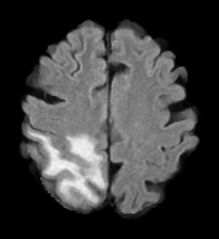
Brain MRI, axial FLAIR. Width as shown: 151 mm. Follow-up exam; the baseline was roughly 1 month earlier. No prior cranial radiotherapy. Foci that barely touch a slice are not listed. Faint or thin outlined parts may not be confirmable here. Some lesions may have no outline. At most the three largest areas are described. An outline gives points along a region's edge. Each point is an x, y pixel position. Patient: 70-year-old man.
An area of bright signal 64 × 42 mm across, edema or treatment change, touches no outlined lesion on this slice. Extent of the bright signal: outline 36,133 50,137 52,144 68,160 78,159 69,152 67,135 87,133 95,141 96,152 103,157 102,170 106,181 105,188 98,188 90,181 88,182 89,187 100,200 96,204 79,194 75,195 79,200 78,205 65,201 58,192 58,186 59,181 68,177 69,174 67,171 62,171 56,176 45,174 49,163 49,155.